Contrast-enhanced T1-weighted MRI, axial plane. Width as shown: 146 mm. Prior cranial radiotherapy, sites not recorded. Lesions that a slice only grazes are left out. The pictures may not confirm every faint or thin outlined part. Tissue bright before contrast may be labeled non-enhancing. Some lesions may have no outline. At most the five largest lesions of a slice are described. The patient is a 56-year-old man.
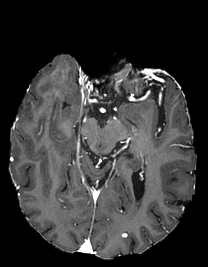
- There is a metastasis in the left parieto-occipital region, measuring 5 × 5 mm. It has a part labeled non-enhancing.